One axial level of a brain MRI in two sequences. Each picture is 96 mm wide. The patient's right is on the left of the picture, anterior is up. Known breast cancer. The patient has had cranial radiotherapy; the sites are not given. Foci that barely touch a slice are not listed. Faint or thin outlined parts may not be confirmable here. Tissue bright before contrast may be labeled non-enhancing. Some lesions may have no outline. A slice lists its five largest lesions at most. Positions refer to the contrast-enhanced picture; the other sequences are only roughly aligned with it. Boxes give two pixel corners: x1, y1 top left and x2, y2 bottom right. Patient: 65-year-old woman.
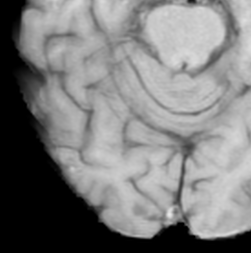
Pre-contrast T1-weighted image.
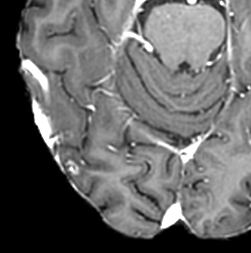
Post-contrast T1-weighted image.
- An enhancing nodule near the tentorium on the right measures 7 × 5 mm. Position: box x1=66 y1=160 x2=80 y2=175.